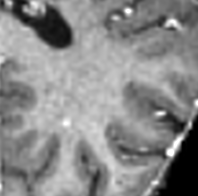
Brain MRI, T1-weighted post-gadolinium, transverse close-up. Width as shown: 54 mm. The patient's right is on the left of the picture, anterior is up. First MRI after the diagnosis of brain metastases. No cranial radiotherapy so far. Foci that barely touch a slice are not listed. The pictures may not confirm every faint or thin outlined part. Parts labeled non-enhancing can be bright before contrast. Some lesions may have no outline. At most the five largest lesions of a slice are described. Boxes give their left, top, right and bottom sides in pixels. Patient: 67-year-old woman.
{"lesion 1": "enhancing lesion in the left parietal lobe, 4 mm; box left=62, top=117, right=71, bottom=129"}